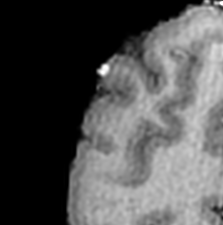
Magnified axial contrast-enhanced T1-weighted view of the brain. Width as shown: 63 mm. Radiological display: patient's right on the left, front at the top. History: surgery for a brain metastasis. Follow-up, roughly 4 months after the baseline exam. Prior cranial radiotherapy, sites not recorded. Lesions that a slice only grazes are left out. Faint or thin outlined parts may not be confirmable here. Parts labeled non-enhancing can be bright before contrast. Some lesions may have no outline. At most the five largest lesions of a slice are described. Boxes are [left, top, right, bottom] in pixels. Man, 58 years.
Findings: There is an enhancing nodule in the right frontal region, measuring 4 mm. Location in the picture: box [99, 63, 112, 77].
Impression: Enhancing nodule in the right frontal region.